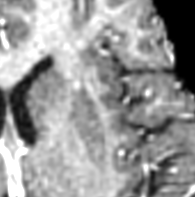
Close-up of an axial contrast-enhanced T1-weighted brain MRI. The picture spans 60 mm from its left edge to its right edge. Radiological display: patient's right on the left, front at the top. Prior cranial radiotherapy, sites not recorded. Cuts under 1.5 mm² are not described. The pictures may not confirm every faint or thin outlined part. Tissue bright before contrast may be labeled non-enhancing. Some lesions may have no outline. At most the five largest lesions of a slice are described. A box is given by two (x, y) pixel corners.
{"lesion 1": "poorly enhancing lesion in the left deep gray matter, 4 mm; box (70, 77)-(82, 91)"}